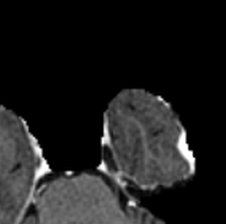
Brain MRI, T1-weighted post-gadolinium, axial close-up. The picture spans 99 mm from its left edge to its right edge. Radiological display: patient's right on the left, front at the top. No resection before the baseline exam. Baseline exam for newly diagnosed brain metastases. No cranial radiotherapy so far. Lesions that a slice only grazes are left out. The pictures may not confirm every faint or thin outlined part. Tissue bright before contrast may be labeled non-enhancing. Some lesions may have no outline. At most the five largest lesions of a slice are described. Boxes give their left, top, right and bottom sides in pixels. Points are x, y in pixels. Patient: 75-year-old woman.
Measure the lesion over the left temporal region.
About 23 mm long and up to 6 mm thick.
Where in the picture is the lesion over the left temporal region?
Box left=177, top=123, right=195, bottom=174.